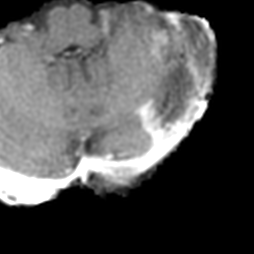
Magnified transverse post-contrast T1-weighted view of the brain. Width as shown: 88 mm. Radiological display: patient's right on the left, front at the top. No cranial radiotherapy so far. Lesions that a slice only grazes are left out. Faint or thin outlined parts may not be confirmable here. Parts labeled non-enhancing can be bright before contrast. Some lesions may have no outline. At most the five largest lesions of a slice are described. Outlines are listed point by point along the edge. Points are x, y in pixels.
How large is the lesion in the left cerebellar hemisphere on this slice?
About 15 mm long and up to 4 mm thick.
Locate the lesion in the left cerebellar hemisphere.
Outline 151,100 157,102 157,115 163,119 163,131 159,132 152,124 149,113 146,113 143,119 150,126 153,137 158,144 151,141 133,111 137,106 144,105.